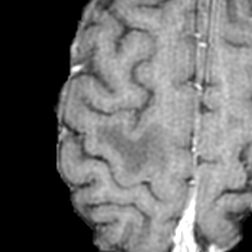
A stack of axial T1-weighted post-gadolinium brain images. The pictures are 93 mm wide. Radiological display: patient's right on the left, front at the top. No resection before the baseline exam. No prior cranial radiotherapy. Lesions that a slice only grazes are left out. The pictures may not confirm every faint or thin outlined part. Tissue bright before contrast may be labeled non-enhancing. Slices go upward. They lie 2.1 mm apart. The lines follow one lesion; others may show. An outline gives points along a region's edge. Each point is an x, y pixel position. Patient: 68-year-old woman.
Slice 1: the lesion has no outline here.
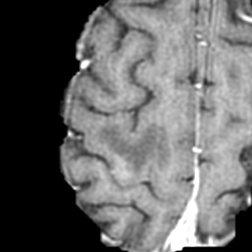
Slice 2: 9 × 7 mm, outline 119,157 129,162 133,173 131,178 125,182 117,179 113,172 115,161.
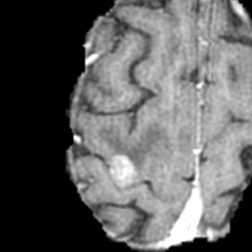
Slice 3: 12 × 10 mm, outline 117,155 128,157 137,169 133,183 128,186 116,184 110,174 112,159.
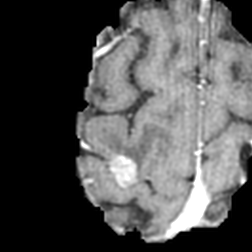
Slice 4: 13 × 10 mm, outline 117,155 130,157 137,165 137,179 132,186 118,186 112,176 110,161.
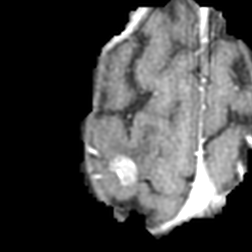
Slice 5: 12 × 9 mm, outline 119,156 130,157 137,165 137,180 130,186 122,186 112,171 112,161.
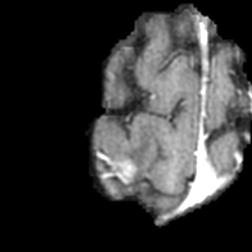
Slice 6: 9 × 7 mm, outline 120,161 132,161 135,166 135,177 128,184 124,184 117,175.
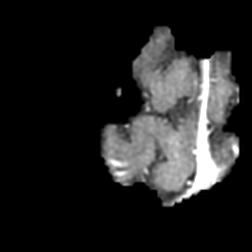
Slice 7: the lesion has no outline here.
- There is a metastatic lesion in the right frontoparietal region.
- It measures 13 × 10 mm in the axial plane and 11 mm in total height, with a volume of 0.68 mL.